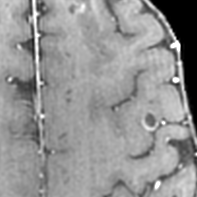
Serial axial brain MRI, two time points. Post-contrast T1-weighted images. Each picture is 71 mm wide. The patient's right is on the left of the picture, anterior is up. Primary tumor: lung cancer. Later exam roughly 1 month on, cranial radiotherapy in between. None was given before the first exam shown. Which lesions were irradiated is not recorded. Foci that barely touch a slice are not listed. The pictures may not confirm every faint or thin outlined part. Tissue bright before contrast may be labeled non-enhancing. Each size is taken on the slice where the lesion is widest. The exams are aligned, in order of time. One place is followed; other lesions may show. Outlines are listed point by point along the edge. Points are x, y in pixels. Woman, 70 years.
First exam: 8 × 6 mm, 0.17 mL, faint, outline 148,110 156,112 159,124 154,132 148,132 141,125 141,117.
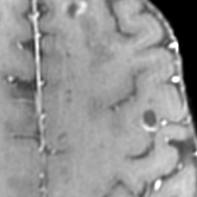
Second exam: 10 × 8 mm, 0.30 mL, faint, outline 142,108 157,111 160,120 157,124 159,129 156,132 146,132 139,125.
Target: a metastasis in the left frontal lobe. On the second exam, it measures 10 mm, previously 8 mm (volume 0.17 to 0.30 mL).